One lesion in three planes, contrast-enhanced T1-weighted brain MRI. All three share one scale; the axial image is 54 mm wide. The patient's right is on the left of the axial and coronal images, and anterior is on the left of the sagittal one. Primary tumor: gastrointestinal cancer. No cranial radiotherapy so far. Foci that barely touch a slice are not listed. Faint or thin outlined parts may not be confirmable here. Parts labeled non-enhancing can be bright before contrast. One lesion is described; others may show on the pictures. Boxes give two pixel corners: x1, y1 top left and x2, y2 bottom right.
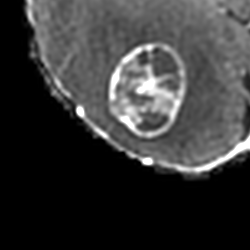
Axial: 22 × 17 mm, box x1=106 y1=41 x2=187 y2=139.
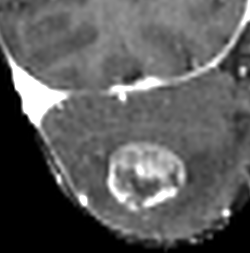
Coronal: 18 × 16 mm, box x1=106 y1=141 x2=186 y2=210.
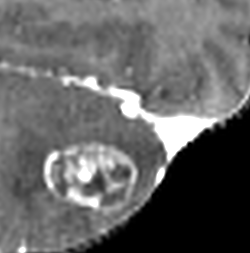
Sagittal: 21 × 16 mm, box x1=41 y1=141 x2=139 y2=216.
Findings: There is a metastasis in the right cerebellar hemisphere. It measures 22 × 17 mm in the axial plane and 16 mm in total height, with a volume of 3.1 mL. About 26% of the lesion does not enhance.